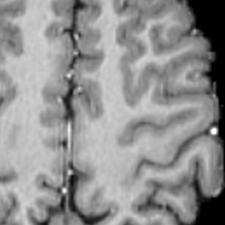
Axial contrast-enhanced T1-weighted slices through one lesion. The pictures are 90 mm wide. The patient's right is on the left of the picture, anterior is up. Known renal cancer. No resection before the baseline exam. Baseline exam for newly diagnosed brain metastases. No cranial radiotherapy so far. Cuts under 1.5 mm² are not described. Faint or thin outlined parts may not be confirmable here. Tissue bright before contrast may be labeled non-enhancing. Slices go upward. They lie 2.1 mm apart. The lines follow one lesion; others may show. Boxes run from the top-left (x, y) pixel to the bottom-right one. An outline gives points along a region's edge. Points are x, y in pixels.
Slice 1: the lesion has no outline here.
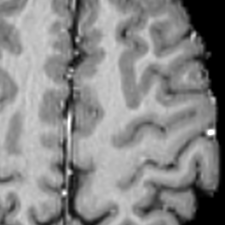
Slice 2: 4 mm, faint, box (138, 157) to (145, 165).
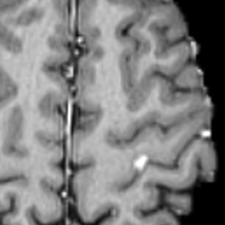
Slice 3: 8 × 6 mm, outline 139,154 149,155 149,162 145,165 142,172 133,169 133,160.
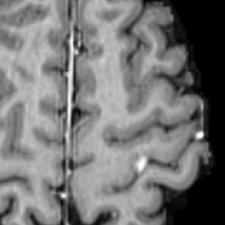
Slice 4: 6 × 4 mm, outline 141,157 145,158 145,166 141,172 136,169 136,164.
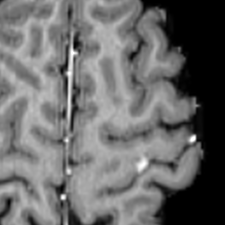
Slice 5: 7 × 4 mm, outline 141,157 147,157 149,159 149,165 144,171 138,172 136,170 136,164.
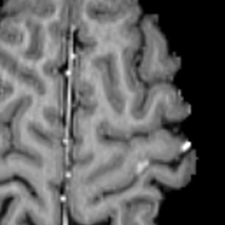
Slice 6: 8 × 4 mm, outline 144,159 149,160 149,165 144,171 137,175 136,166 138,163 142,162.
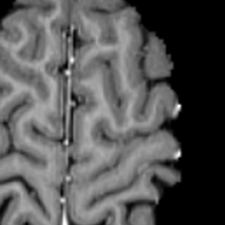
Slice 7: 5 mm, faint, box (138, 163) to (149, 171).
There is an enhancing lesion in the left frontoparietal region. Overall size: 8 × 6 mm axially, 11 mm craniocaudally; volume 0.21 mL.